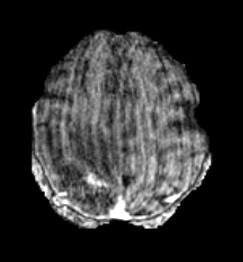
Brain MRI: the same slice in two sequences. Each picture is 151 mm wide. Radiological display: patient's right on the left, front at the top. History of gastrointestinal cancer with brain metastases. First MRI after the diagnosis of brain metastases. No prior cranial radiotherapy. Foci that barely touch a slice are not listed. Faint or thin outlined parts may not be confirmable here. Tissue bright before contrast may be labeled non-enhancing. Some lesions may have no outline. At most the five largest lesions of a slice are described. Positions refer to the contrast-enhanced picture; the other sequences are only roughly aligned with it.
T1-weighted post-gadolinium image.
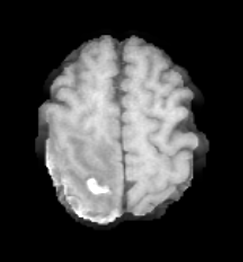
Unenhanced T1-weighted image.
Findings: There is a surgical cavity in the right frontoparietal region, 18 × 10 mm on this slice. Enhancement along the surgical cavity, 13 mm long and up to 3 mm thick, lies in the right frontoparietal region.
Impression: Enhancing tissue at the cavity margin in the right frontoparietal region.